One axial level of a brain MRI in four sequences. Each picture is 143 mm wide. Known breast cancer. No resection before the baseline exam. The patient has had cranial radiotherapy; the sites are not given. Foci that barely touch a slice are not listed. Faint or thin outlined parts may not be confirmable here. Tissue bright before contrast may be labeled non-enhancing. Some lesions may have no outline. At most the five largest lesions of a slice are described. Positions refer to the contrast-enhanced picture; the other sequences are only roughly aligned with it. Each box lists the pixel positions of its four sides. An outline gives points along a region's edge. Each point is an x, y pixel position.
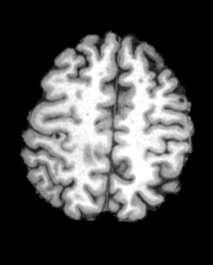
Pre-contrast T1-weighted image.
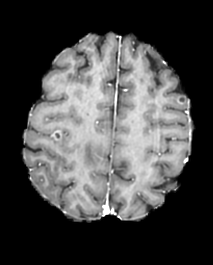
T1-weighted post-gadolinium image.
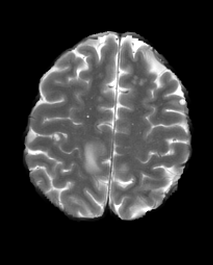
T2-weighted image.
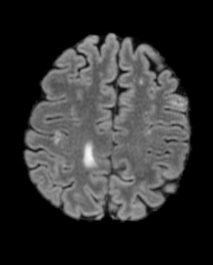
FLAIR image.
This slice shows three metastases. A lesion in the right frontoparietal region measures 8 × 8 mm. In the picture: outline (57, 129) (62, 131) (63, 137) (61, 140) (55, 141) (52, 136) (52, 132). There is a faint lesion in the right frontal lobe, measuring 4 mm. Location in the picture: box left=99, top=95, right=103, bottom=100. An enhancing metastasis in the left frontal lobe measures 7 × 6 mm. It has a non-enhancing center. Edema of 7 × 4 mm is outlined next to it on this slice. In the picture: outline (179, 95) (187, 99) (184, 106) (176, 103).